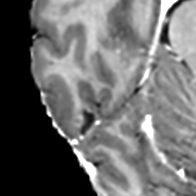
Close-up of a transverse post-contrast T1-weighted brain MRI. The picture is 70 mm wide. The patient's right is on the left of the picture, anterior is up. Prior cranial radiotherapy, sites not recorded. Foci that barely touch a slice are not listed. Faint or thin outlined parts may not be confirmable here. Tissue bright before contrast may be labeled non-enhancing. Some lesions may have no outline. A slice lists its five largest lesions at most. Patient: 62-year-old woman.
There is a surgical cavity in the right temporal lobe, 9 × 6 mm on this slice. Enhancement along the surgical cavity, 5 × 2 mm, lies in the right temporal lobe. Enhancing tissue at the cavity margin in the right temporal lobe measures 3 mm.